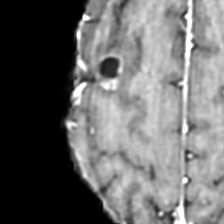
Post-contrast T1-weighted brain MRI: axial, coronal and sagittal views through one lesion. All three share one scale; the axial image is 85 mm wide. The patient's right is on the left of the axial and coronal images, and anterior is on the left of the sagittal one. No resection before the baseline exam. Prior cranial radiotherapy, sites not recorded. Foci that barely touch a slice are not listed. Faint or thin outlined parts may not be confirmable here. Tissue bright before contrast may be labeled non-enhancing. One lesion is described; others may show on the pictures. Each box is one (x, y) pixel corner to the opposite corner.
Axial: 16 × 12 mm, box (94, 50) to (124, 90).
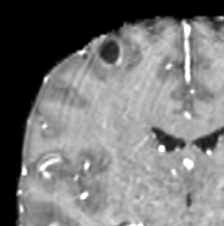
Coronal: 14 × 13 mm, faint, box (94, 38) to (124, 70).
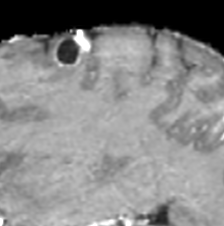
Sagittal: 14 × 13 mm, box (50, 38) to (87, 70).
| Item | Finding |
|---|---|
| Lesion | ring-enhancing lesion in the right frontal lobe |
| Size | 16 × 12 mm axial, 12 mm high, 1.0 mL |
| Non-enhancing core | 38% |